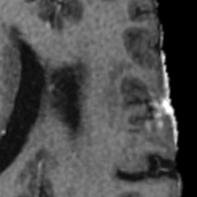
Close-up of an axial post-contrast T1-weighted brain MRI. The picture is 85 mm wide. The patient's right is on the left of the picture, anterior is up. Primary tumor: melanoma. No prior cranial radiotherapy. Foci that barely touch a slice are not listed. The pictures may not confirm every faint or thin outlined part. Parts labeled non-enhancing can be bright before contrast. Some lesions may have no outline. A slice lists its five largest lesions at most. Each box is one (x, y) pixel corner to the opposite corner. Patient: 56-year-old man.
- There is enhancing tissue at the cavity margin in the left frontal lobe, measuring 18 × 13 mm in three parts. Position: parts at box (139, 104) to (147, 112) and box (144, 97) to (170, 133) and box (151, 92) to (155, 96).